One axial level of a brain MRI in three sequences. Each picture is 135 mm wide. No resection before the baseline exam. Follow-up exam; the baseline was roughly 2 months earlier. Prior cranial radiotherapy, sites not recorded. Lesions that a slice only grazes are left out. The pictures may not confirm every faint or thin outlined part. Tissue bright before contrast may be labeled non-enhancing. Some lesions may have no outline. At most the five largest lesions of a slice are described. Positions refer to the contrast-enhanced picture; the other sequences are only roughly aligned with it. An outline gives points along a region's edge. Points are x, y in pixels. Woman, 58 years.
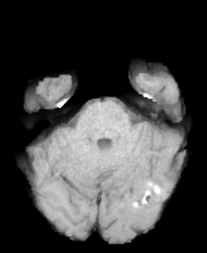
Unenhanced T1-weighted image.
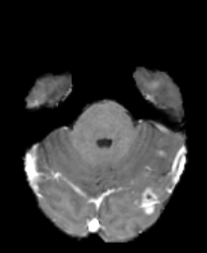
Post-contrast T1-weighted image.
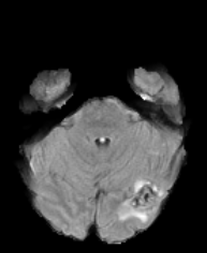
FLAIR image.
An enhancing metastasis, 22 × 17 mm in two parts, lies near the tentorium on the left. It has a part labeled non-enhancing. Surrounding edema measures 31 × 22 mm on this slice. In the picture: parts at outline 134,202 137,202 137,206 134,206 133,204 134,203 and outline 149,182 154,186 157,184 161,189 159,196 160,204 156,206 155,213 152,216 145,216 144,211 139,207 141,203 141,193 147,188.